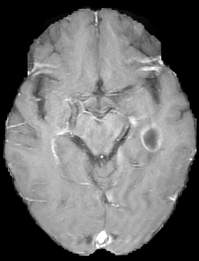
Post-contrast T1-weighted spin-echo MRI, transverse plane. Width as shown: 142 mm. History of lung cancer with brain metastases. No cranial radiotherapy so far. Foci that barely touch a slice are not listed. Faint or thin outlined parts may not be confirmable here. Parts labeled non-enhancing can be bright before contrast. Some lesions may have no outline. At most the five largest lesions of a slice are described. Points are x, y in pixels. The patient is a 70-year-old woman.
- A largely non-enhancing lesion in the left temporal lobe measures 17 × 15 mm. In the picture: (150, 139).